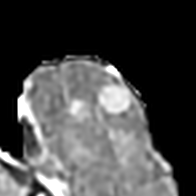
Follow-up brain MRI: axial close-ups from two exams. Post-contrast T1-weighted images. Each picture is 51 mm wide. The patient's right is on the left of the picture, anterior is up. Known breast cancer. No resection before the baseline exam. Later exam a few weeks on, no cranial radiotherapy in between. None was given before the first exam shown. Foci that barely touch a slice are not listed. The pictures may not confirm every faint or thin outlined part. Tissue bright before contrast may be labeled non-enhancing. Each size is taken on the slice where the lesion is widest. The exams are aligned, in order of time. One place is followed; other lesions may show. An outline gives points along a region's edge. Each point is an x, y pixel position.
First exam: 13 × 11 mm, 0.57 mL in two parts, parts at outline (102, 85) (122, 85) (133, 94) (133, 103) (126, 112) (106, 113) (98, 100) and outline (75, 101) (85, 102) (86, 120) (79, 121) (69, 116) (69, 107).
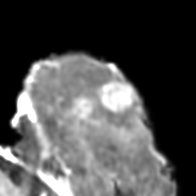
Second exam: 18 × 9 mm, 0.79 mL, outline (111, 78) (127, 82) (137, 92) (137, 100) (125, 111) (111, 113) (97, 101) (87, 118) (71, 114) (75, 97) (94, 97) (96, 88).
Target: a lesion in the left temporal lobe. On the second exam, it has a volume of 0.79 mL, previously 0.57 mL.